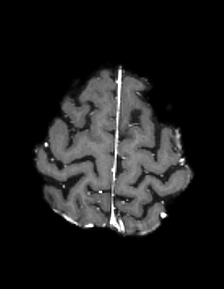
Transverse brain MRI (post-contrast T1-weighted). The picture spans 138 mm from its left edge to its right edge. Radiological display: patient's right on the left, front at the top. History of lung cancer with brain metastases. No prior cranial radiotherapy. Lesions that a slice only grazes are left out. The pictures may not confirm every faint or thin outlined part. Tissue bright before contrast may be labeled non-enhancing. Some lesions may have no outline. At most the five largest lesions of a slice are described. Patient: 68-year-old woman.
- There is a thin, surface-based enhancing metastasis over the right parietal region, measuring 19 mm long and up to 3 mm thick.